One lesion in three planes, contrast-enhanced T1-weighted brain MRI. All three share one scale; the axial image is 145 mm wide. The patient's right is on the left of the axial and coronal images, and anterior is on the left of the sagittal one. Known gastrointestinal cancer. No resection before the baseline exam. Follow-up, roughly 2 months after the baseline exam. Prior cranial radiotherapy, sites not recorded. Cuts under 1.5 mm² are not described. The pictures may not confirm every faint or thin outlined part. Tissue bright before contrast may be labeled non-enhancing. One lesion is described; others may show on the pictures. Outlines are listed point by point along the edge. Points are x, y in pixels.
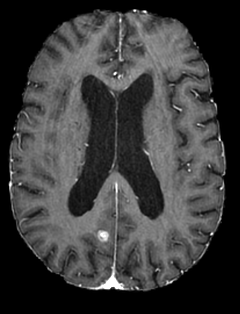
Axial: 9 × 8 mm, outline (99, 230) (105, 230) (109, 232) (109, 240) (106, 243) (101, 243) (97, 239) (97, 232).
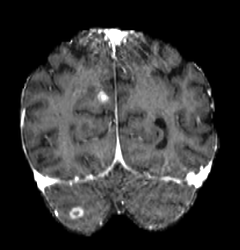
Coronal: 8 × 8 mm, outline (101, 90) (107, 92) (109, 96) (109, 100) (106, 103) (98, 103) (97, 101) (97, 93).
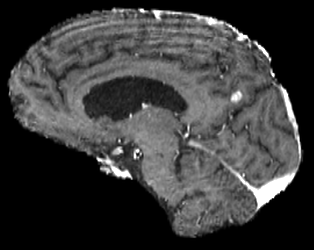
Sagittal: 9 × 7 mm, outline (238, 90) (243, 92) (243, 98) (240, 102) (232, 103) (230, 96).
The images show an enhancing metastasis in the right parietal lobe. Overall size: 9 × 8 mm axially, 8 mm craniocaudally; volume 0.24 mL.